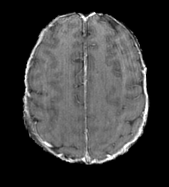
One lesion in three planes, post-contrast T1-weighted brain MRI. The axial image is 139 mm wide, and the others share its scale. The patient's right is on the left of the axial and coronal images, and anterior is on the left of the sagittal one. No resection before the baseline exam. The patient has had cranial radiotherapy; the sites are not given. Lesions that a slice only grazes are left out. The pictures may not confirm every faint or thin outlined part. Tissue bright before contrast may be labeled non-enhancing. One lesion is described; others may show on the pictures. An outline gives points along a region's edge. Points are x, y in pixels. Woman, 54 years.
Axial: 123 mm from end to end in two parts, parts at outline 69,13 74,13 71,14 64,19 60,19 56,22 54,27 51,27 49,29 47,35 35,51 33,55 34,56 29,64 31,66 28,77 30,93 28,95 27,102 29,117 24,117 23,111 25,104 23,99 25,95 25,69 27,61 31,56 32,50 36,45 42,30 47,27 49,23 56,17 and outline 35,137 40,137 43,142 49,148 56,152 57,154 60,154 61,156 66,156 68,159 68,158 72,159 71,162 66,162 64,160 62,160 48,152.
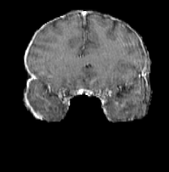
Coronal: 91 mm long and up to 5 mm thick, (37, 115).
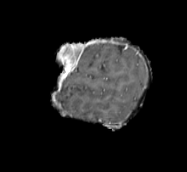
Sagittal: 86 mm from end to end in two parts, parts at outline 111,37 117,37 116,45 112,43 93,44 92,47 89,47 83,52 74,73 68,74 69,76 64,81 59,95 55,97 65,111 65,117 62,117 62,111 57,107 53,107 51,95 59,88 59,76 64,69 56,59 60,47 67,42 71,44 73,42 83,44 92,39 109,39 and outline 137,51 140,51 143,55 143,57 146,59 145,61 146,63 148,64 150,71 149,72 150,76 148,81 149,84 146,89 144,89 145,82 144,79 147,74 145,73 145,67 143,60 139,56 136,55.
There is a sheet-like enhancing lesion over the right cerebral hemisphere. It extends over 123 mm in the axial plane and 93 mm in height; volume 21 mL.